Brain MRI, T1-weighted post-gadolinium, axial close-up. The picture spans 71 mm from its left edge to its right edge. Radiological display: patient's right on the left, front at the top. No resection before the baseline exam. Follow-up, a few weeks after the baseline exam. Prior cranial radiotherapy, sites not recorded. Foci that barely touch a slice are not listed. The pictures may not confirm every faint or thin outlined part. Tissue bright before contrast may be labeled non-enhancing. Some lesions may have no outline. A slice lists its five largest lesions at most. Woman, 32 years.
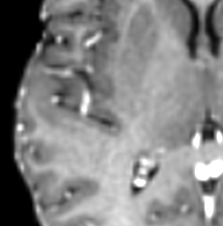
There is a metastasis in the right temporal lobe, measuring 3 mm.